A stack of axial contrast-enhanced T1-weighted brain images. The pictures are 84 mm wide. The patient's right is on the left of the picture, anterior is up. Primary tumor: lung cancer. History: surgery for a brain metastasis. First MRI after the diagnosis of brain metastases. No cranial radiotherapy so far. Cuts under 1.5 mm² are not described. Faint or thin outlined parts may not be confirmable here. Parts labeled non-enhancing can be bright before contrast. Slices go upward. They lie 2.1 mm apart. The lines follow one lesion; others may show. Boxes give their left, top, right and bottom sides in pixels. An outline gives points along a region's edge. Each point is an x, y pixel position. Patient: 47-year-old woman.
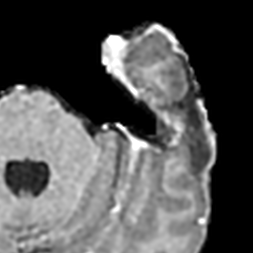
Slice 1: the lesion has no outline here.
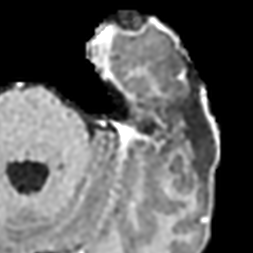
Slice 2: 6 × 4 mm, outline (183, 67) (186, 68) (186, 78) (188, 80) (188, 86) (184, 86) (183, 83) (177, 78) (178, 73).
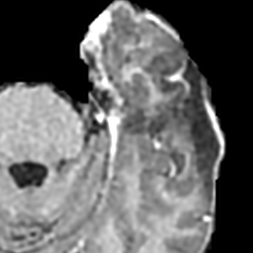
Slice 3: 10 × 7 mm, outline (183, 63) (186, 64) (186, 71) (182, 75) (182, 76) (187, 81) (190, 91) (181, 83) (169, 82) (167, 80) (167, 76) (180, 71).
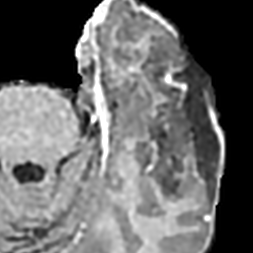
Slice 4: 14 mm long and up to 3 mm thick, outline (177, 66) (180, 67) (180, 70) (178, 72) (175, 72) (172, 75) (172, 77) (173, 79) (179, 84) (185, 84) (188, 87) (188, 90) (186, 93) (186, 96) (182, 101) (182, 106) (181, 107) (178, 107) (177, 106) (177, 101) (181, 96) (181, 94) (182, 93) (182, 90) (181, 88) (179, 86) (175, 86) (174, 87) (167, 86) (163, 84) (163, 82) (162, 81) (163, 76) (170, 69) (174, 69).
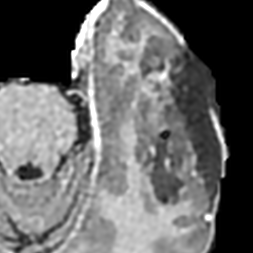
Slice 5: 12 mm long and up to 5 mm thick, outline (168, 65) (171, 66) (169, 74) (171, 86) (163, 88) (158, 83) (152, 89) (153, 97) (149, 96) (143, 91) (144, 86) (149, 83) (148, 76) (154, 71) (161, 71).
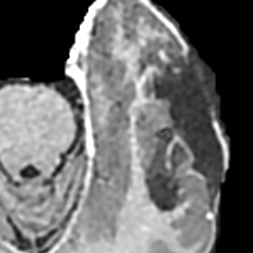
Slice 6: 15 mm long and up to 4 mm thick, outline (149, 65) (156, 65) (161, 74) (156, 74) (146, 82) (144, 91) (150, 102) (135, 107) (137, 95) (135, 83).
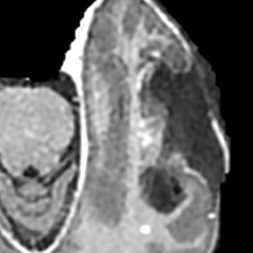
Slice 7: 12 mm long and up to 3 mm thick, outline (149, 62) (153, 62) (153, 66) (150, 69) (150, 71) (147, 72) (145, 76) (142, 77) (139, 84) (139, 92) (136, 93) (135, 92) (135, 81) (139, 74) (139, 70) (146, 63).
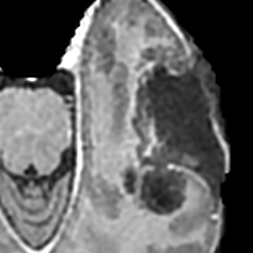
Slice 8: 8 × 3 mm, outline (148, 61) (156, 61) (156, 65) (150, 71) (145, 72) (142, 75) (137, 76) (136, 73) (139, 70) (139, 68).
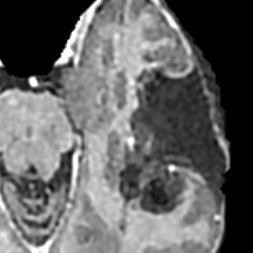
Slice 9: 6 × 2 mm, faint, outline (146, 63) (154, 63) (155, 65) (152, 65) (148, 69) (138, 73) (137, 70) (139, 68) (139, 66) (144, 65).
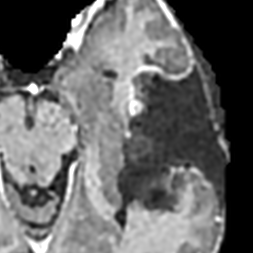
Slice 10: 4 mm, box left=135, top=65, right=146, bottom=73.
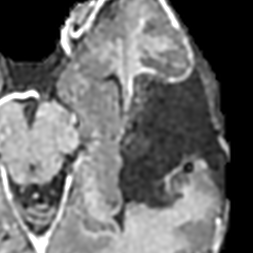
Slice 11: the lesion has no outline here.
- There is enhancement along the surgical cavity in the left temporal lobe.
- It extends over 15 mm in the axial plane and 19 mm in height; volume 0.39 mL.